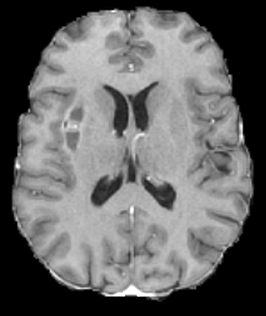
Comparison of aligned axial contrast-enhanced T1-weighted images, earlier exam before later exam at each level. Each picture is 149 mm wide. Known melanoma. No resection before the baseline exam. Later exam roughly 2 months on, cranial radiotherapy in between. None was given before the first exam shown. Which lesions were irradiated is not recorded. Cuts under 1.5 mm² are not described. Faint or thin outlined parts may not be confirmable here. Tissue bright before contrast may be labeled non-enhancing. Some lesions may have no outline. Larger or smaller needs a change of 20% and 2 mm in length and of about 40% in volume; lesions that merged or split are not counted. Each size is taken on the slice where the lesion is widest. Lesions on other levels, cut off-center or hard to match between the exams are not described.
Level 1, earlier: lesion in the right cerebral hemisphere, 28 mm, faint.
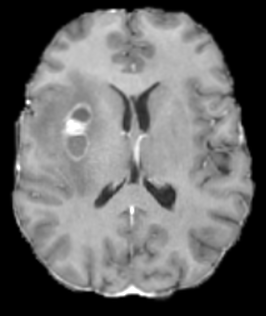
Level 1, later: the lesion in the right cerebral hemisphere is larger: 35 mm, previously 28 mm (volume 4.8 to 9.9 mL).
Findings: Outlined metastases on the whole exam: one earlier, one now. Their volume is 9.9 mL, previously 4.8 mL. Among the lesions described: one larger.
Impression: Larger lesion in the right cerebral hemisphere.